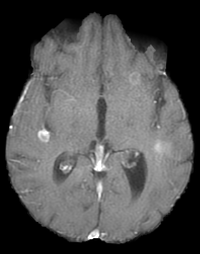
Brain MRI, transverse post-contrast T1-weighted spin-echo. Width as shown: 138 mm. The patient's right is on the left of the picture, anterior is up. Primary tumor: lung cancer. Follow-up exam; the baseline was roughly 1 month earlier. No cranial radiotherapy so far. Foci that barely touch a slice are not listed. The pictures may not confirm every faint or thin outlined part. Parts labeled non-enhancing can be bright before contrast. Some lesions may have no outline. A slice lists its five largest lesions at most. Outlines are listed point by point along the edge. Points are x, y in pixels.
There is an enhancing metastasis in the right temporo-insular region, measuring 10 × 9 mm. It has a non-enhancing center. Position: outline 41,130 49,130 52,133 52,140 49,143 44,143 38,137 38,134.